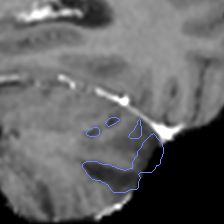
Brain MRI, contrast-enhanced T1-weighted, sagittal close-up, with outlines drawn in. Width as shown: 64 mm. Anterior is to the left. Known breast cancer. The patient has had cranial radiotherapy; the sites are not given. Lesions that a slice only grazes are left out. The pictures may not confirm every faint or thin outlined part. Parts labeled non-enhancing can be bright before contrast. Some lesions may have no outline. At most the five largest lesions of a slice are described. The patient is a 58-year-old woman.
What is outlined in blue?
There is a surgical cavity in the left cerebellar hemisphere, 24 × 14 mm on this slice.